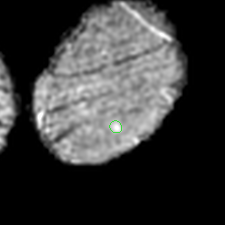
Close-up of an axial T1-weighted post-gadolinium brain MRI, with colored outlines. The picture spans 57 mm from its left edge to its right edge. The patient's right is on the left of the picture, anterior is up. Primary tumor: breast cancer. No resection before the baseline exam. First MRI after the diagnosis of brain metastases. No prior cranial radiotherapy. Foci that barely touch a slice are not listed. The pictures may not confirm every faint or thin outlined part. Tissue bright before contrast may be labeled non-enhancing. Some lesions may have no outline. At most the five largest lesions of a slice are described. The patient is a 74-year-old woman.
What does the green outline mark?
In the left cerebellar hemisphere there is a metastasis, 3 mm.